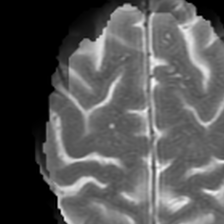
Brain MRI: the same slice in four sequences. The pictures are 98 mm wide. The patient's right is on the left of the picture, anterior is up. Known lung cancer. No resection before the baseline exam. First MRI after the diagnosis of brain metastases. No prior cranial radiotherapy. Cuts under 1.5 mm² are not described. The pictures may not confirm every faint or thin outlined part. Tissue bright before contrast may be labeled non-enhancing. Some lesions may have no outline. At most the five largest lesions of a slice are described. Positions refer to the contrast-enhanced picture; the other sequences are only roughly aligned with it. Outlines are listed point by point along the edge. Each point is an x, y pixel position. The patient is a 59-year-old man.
T2-weighted image.
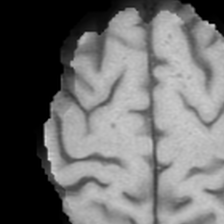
Pre-contrast T1-weighted image.
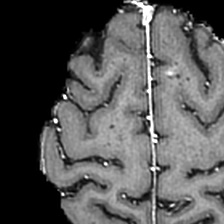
Contrast-enhanced T1-weighted image.
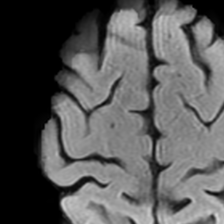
FLAIR image.
- In the left frontal lobe there is an enhancing metastasis, 6 × 4 mm. Location in the picture: outline 173,66 176,66 176,69 174,70 175,73 173,75 167,75 164,72.